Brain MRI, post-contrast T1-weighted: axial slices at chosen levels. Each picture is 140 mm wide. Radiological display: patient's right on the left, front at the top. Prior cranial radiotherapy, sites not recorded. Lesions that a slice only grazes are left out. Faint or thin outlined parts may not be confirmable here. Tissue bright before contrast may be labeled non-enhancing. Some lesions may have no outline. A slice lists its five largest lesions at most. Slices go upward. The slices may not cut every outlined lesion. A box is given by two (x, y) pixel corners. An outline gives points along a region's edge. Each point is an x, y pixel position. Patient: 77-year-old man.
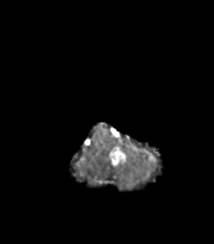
Slice 1: Metastatic lesion in the left cerebellar hemisphere, 15 × 12 mm, outline (115, 145) (119, 145) (120, 149) (127, 154) (125, 159) (125, 164) (121, 164) (117, 167) (113, 166) (109, 159) (109, 153).
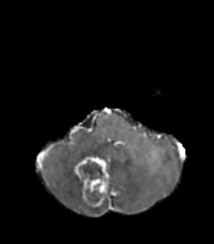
Slice 2: Ring-enhancing lesion in the right cerebellar hemisphere, 35 × 24 mm, outline (86, 156) (98, 156) (109, 165) (109, 191) (100, 208) (92, 208) (82, 200) (82, 183) (74, 174) (75, 165).
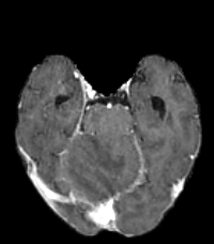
Slice 3: No lesion marked on this slice.
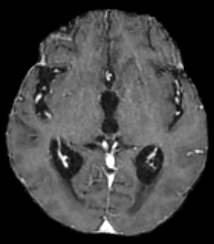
Slice 4: No metastasis is outlined at this level.
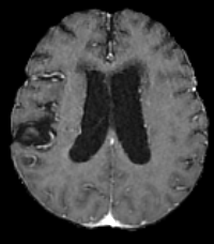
Slice 5: No lesion marked on this slice.
Two metastases are outlined on this exam, with a total volume of 10 mL. The largest by volume, 35 × 24 mm, is in the right cerebellar hemisphere.